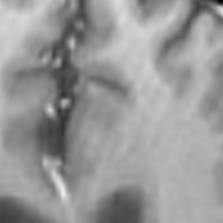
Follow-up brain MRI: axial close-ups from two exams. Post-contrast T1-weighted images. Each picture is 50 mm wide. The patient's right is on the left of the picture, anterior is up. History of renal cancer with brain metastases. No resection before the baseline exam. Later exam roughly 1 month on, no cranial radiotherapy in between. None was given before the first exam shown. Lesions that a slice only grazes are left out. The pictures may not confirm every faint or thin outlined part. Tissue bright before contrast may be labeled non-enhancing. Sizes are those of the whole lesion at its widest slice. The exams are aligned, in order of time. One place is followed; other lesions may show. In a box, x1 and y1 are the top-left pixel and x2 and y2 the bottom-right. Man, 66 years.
First exam: 4 mm, 0.02 mL, faint, box x1=86 y1=83 x2=101 y2=97.
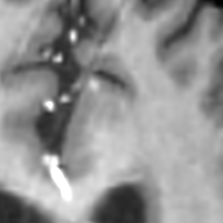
Second exam: 3 mm, 0.02 mL, box x1=90 y1=80 x2=99 y2=93.
Target: a metastasis in the paramedian frontal region. On the second exam, it measures 3 mm against 4 mm before (volume 0.02 to 0.02 mL).